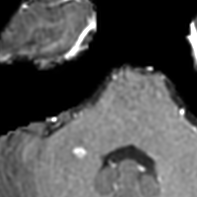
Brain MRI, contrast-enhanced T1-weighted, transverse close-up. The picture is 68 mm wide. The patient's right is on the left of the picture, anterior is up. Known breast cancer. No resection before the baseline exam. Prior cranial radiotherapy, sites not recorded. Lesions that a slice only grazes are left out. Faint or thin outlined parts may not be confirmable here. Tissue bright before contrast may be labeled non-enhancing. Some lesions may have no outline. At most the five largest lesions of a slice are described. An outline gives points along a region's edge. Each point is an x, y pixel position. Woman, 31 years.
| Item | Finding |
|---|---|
| Lesion 1 | metastasis in the right cerebellar hemisphere, 6 × 4 mm; outline 75,147 84,147 88,151 87,157 78,159 74,156 72,150 |